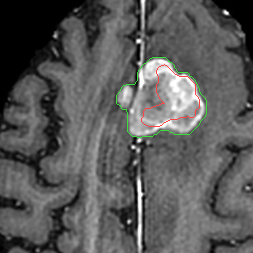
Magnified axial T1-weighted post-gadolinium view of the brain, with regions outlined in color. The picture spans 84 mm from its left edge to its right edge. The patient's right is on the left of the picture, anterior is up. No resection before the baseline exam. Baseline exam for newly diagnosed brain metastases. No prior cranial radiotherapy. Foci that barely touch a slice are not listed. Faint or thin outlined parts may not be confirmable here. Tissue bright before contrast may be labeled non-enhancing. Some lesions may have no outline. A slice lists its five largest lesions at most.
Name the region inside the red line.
The part labeled non-enhancing, 22 × 20 mm.
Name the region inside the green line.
A metastasis in the left cerebral hemisphere measures 30 × 28 mm. It has a part labeled non-enhancing.